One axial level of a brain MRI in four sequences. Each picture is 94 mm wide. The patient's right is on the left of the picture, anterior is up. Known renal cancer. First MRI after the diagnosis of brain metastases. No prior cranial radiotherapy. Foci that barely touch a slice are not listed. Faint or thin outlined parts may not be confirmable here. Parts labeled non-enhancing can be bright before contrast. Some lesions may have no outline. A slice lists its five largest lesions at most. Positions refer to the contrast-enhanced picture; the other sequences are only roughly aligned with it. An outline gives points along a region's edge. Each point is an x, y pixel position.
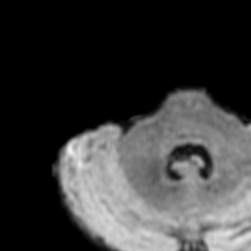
T2 FLAIR image.
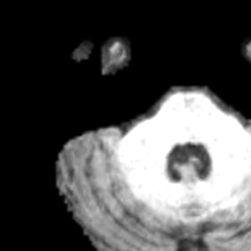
Unenhanced T1-weighted image.
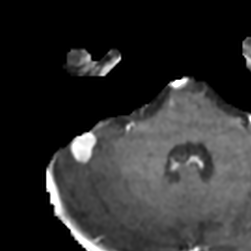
T1-weighted post-gadolinium image.
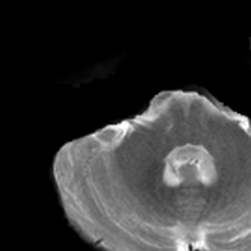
T2-weighted image.
A metastasis, 12 × 10 mm, lies in the right cerebellar hemisphere. Location in the picture: outline 89,132 96,135 97,144 89,162 80,164 73,159 70,145 73,138.